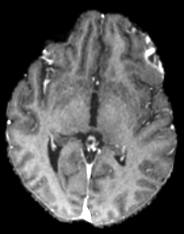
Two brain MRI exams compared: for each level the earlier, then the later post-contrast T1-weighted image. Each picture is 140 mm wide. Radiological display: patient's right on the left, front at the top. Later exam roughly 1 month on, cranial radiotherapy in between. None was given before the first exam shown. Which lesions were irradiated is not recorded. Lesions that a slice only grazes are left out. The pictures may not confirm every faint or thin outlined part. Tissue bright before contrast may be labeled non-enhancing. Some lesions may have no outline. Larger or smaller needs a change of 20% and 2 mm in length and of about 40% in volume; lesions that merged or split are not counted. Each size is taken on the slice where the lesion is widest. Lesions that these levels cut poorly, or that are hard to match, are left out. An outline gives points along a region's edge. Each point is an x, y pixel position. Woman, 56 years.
Level 1, earlier: enhancing tissue at the cavity margin in the left frontal lobe, 23 mm, outline (143, 46) (146, 46) (146, 48) (147, 49) (149, 46) (153, 48) (155, 48) (155, 51) (152, 55) (150, 55) (149, 56) (149, 58) (153, 63) (155, 62) (156, 65) (160, 67) (159, 69) (152, 66) (150, 66) (144, 61) (143, 52) (146, 51) (144, 50).
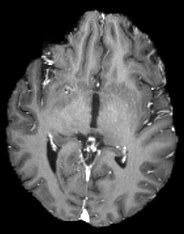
Level 1, later: the enhancement along the surgical cavity in the left frontal lobe is smaller: 11 mm, previously 23 mm (volume 0.71 to 0.11 mL), (149, 55).
Findings: Among the lesions described: one smaller.
Impression: Smaller lesion in the left frontal lobe.